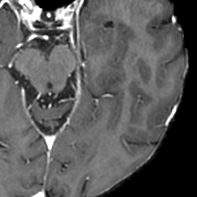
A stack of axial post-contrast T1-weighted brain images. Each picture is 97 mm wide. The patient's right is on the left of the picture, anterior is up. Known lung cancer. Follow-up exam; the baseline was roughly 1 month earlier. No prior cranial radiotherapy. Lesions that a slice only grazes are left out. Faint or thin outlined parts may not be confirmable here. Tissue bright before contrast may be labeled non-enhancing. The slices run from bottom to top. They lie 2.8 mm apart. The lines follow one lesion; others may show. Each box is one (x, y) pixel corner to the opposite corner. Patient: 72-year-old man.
Slice 1: the lesion has no outline here.
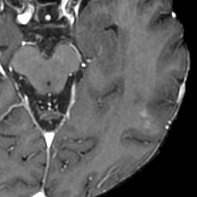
Slice 2: 10 × 6 mm, faint, box (139, 109) to (154, 128).
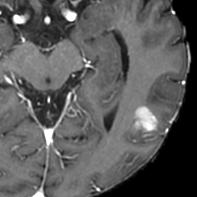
Slice 3: 14 × 12 mm, box (135, 105) to (157, 131).
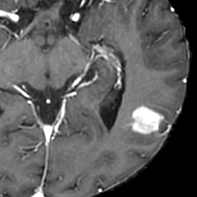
Slice 4: 16 × 16 mm, box (131, 105) to (162, 135).
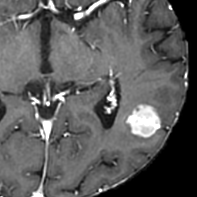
Slice 5: 18 × 17 mm, box (125, 104) to (161, 138).
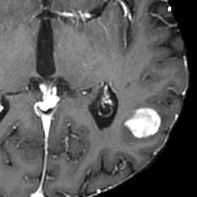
Slice 6: 19 × 16 mm, box (124, 107) to (161, 138).
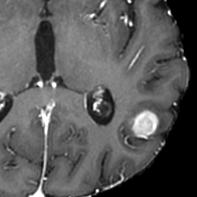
Slice 7: 15 × 14 mm, box (129, 110) to (160, 138).
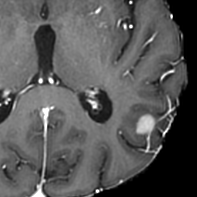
Slice 8: 12 × 10 mm, box (135, 112) to (155, 135).
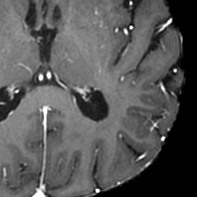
Slice 9: the lesion has no outline here.
There is a metastatic lesion in the left temporoparietal region. Overall size: 19 × 16 mm axially, 19 mm craniocaudally; volume 2.7 mL.